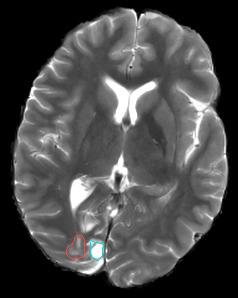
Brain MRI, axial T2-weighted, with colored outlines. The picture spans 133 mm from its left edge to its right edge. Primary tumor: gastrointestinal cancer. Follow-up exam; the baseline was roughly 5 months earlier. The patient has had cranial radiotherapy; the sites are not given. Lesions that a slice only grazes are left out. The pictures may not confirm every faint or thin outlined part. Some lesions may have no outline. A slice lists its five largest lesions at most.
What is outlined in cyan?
There is a surgical cavity near the tentorium on the right, 12 × 8 mm on this slice.
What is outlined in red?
T2-bright signal (edema or treatment change), covering 0.9 cm² of this slice.